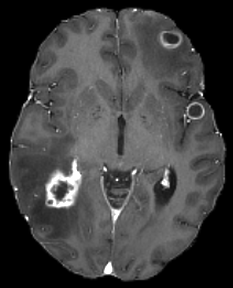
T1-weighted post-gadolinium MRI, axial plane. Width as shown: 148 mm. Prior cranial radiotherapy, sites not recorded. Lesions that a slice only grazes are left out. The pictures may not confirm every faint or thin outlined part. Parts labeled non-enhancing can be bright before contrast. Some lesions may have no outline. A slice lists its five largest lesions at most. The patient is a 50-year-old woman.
- Three lesions are outlined on this slice.
- In the right cerebral hemisphere there is a metastasis, 27 × 26 mm. Its center does not enhance.
- A centrally non-enhancing metastasis, 16 × 15 mm, lies in the left frontal lobe. A rim of enhancement surrounds a non-enhancing core.
- In the left frontotemporal region there is a metastasis, 13 × 12 mm. It is ring-enhancing.